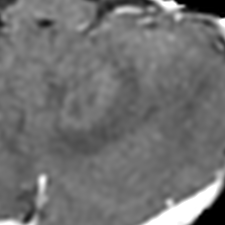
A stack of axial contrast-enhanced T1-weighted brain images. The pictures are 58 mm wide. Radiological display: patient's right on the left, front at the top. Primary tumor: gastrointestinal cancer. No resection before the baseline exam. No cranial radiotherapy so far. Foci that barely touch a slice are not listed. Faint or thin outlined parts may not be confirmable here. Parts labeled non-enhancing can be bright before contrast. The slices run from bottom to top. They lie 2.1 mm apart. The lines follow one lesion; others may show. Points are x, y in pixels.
Slice 1: the lesion has no outline here.
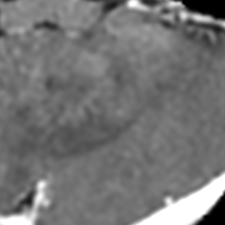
Slice 2: 2 mm, faint, (117, 113).
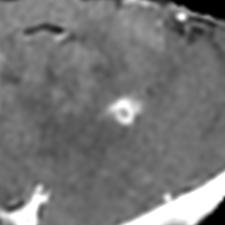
Slice 3: 9 × 8 mm, (124, 110).
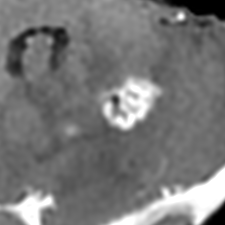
Slice 4: 17 × 14 mm, (124, 107).
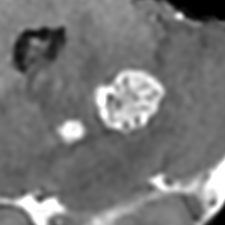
Slice 5: 19 × 16 mm, (131, 100).
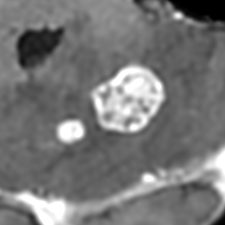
Slice 6: 21 × 18 mm, (126, 102).
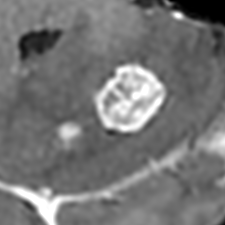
Slice 7: 20 × 17 mm, (134, 94).
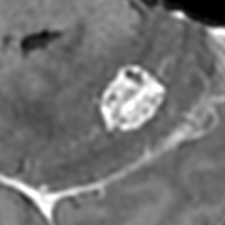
Slice 8: 18 × 16 mm, (131, 99).
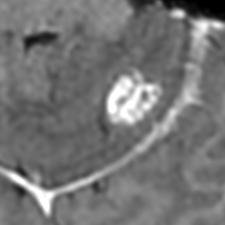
Slice 9: 16 × 13 mm, (133, 97).
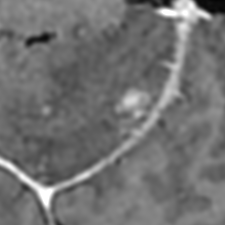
Slice 10: 10 × 7 mm, (132, 98).
The images show an enhancing lesion in the left posterior fossa. Overall size: 21 × 18 mm axially, 18 mm craniocaudally; volume 2.9 mL. About 8% of the lesion does not enhance.